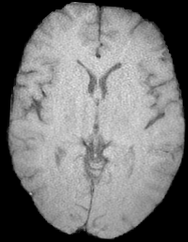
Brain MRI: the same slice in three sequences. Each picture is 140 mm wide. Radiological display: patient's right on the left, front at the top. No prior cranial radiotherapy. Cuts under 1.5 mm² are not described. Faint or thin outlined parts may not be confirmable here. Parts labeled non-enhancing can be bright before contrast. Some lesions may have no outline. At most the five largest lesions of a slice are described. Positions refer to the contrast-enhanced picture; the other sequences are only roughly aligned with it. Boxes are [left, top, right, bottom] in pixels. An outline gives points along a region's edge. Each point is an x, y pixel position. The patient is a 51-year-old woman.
Pre-contrast T1-weighted image.
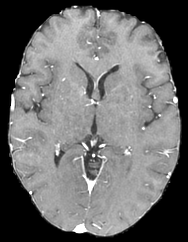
Contrast-enhanced T1-weighted image.
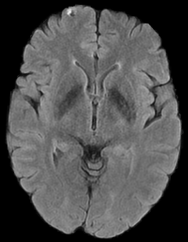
T2 FLAIR image.
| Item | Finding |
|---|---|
| Cavity | in the left frontal lobe, 6 × 5 mm; outline 162,52 165,52 165,59 158,57 158,54 |
| Lesion 1 | enhancing tissue at the cavity margin in the left frontal lobe, 2 mm, faint, no edema outlined; box [155, 55, 157, 58] |